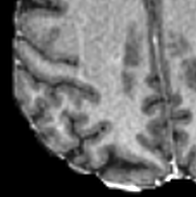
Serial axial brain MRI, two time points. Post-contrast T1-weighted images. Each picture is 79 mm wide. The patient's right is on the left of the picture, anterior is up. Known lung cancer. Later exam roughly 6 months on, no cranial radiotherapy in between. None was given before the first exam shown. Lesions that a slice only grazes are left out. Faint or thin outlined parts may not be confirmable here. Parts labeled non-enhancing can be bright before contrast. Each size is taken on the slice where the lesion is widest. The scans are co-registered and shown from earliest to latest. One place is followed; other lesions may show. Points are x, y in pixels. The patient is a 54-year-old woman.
First exam: 9 × 4 mm, 0.08 mL, faint, (117, 61).
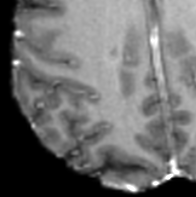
Second exam: 10 × 8 mm, 0.22 mL, (111, 58).
The images follow a metastasis in the right frontoparietal region. On the second exam, it measures 10 mm against 9 mm before (volume 0.08 to 0.22 mL).